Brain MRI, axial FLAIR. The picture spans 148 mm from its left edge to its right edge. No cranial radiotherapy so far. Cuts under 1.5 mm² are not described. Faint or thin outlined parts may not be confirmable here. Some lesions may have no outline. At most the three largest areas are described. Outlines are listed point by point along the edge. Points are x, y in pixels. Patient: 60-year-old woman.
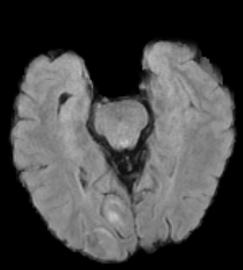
- Bright signal of 17 × 8 mm, in keeping with edema, borders a 19 × 15 mm lesion in the right parieto-occipital region. Extent of the bright signal: outline 99,229 104,229 106,230 107,232 110,235 111,235 111,239 110,239 109,240 115,245 115,250 114,250 111,254 109,253 109,250 111,249 111,248 109,247 105,242 103,241 102,241 100,242 100,238 103,236 103,235 99,233.
- Bright signal of 9 × 7 mm, in keeping with edema, borders a 15 × 8 mm lesion in the right parieto-occipital region. Extent of the bright signal: outline 109,211 119,212 118,218 113,222 108,222 107,219 107,212.